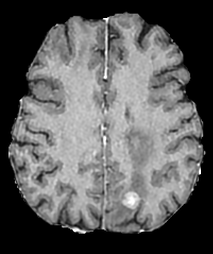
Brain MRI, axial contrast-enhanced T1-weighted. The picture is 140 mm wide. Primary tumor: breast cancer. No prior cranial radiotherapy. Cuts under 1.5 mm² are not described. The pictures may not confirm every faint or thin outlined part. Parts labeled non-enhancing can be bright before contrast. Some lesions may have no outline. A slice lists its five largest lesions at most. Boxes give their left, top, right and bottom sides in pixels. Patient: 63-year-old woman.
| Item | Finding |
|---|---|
| Lesion 1 | faint lesion in the right frontal lobe, 4 mm; box left=77, top=66, right=82, bottom=71 |
| Lesion 2 | enhancing lesion in the left parietal lobe, 13 × 12 mm; box left=122, top=191, right=139, bottom=210 |